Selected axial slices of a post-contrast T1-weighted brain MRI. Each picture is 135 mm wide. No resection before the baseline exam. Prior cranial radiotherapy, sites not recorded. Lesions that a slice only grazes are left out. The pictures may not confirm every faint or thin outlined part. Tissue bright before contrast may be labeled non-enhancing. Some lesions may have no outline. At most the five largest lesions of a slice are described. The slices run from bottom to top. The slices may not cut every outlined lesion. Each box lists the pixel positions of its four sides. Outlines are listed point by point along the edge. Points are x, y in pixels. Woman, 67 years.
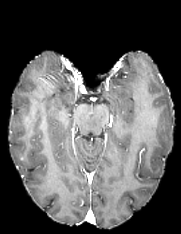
Slice 1: Enhancing nodule in the right temporal lobe, 3 mm, box left=21, top=157, right=24, bottom=160.
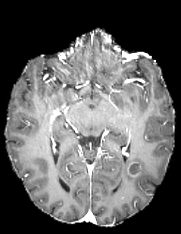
Slice 2: Enhancing lesion in the right temporal lobe, 3 mm, box left=13, top=158, right=17, bottom=162; lesion in the left cerebral hemisphere, 14 × 12 mm, box left=126, top=160, right=143, bottom=178.
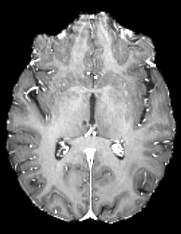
Slice 3: Poorly enhancing lesion in the right deep gray matter, 4 mm, box left=80, top=120, right=81, bottom=126; lesion near the midline, 5 mm, box left=85, top=119, right=88, bottom=125.
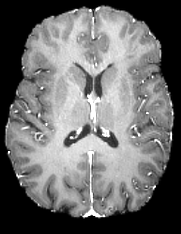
Slice 4: Enhancing metastasis in the left parieto-occipital region, 6 × 4 mm, (110, 205).
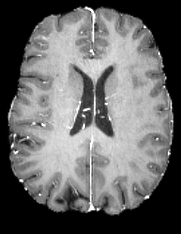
Slice 5: Metastasis in the right frontal lobe, 4 mm, box left=42, top=36, right=47, bottom=40.
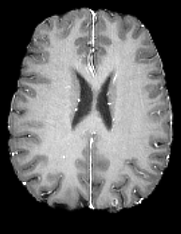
Slice 6: Poorly enhancing lesion in the right frontal lobe, 3 mm, box left=46, top=40, right=50, bottom=41; metastatic lesion in the right parietal lobe, 3 mm, box left=62, top=156, right=65, bottom=160; metastasis in the left parieto-occipital region, 7 × 5 mm, box left=112, top=198, right=118, bottom=207.
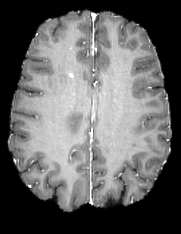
Slice 7: Metastatic lesion in the right frontal lobe, 5 × 4 mm, box left=68, top=73, right=74, bottom=78; faint lesion in the right frontal lobe, 3 mm, box left=69, top=47, right=71, bottom=51.
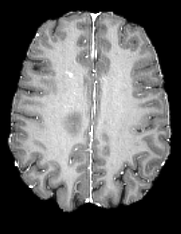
Slice 8: Enhancing metastasis in the right frontal lobe, 7 × 4 mm, box left=65, top=70, right=72, bottom=78.
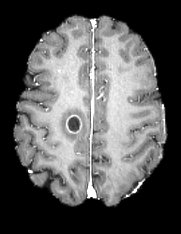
Slice 9: Lesion in the right frontal lobe, 2 mm, box left=51, top=60, right=53, bottom=63; faint lesion in the right frontal lobe, 2 mm, box left=58, top=70, right=60, bottom=72; ring-enhancing lesion in the right frontoparietal region, 16 × 14 mm, box left=66, top=114, right=84, bottom=134.
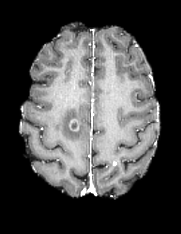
Slice 10: Ring-enhancing metastasis in the right frontoparietal region, 12 × 10 mm, box left=68, top=117, right=81, bottom=132; enhancing lesion in the left frontoparietal region, 3 mm, box left=113, top=162, right=116, bottom=166.
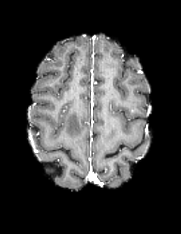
Slice 11: Enhancing lesion in the left frontal lobe, 3 mm, box left=131, top=110, right=134, bottom=113.
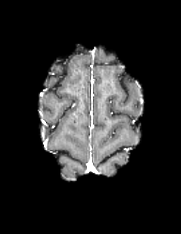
Slice 12: Lesion in the right frontal lobe, 6 × 2 mm, outline (72, 113) (75, 113) (75, 114) (78, 116) (78, 119) (77, 118) (73, 115) (72, 115).
Outlined metastases on these slices: 17. The largest by volume lies in the right frontoparietal region and measures 16 × 14 mm.